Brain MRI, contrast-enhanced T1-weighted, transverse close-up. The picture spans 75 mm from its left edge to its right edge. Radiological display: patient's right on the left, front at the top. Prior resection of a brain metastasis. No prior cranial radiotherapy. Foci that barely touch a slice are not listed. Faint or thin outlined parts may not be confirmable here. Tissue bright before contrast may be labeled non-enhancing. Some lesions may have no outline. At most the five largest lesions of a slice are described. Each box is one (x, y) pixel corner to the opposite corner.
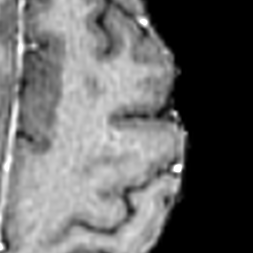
Findings: A lesion in the left frontal lobe measures 2 mm. It is faint on this slice. In the picture: box (114, 132) to (120, 137).
Impression: Faint lesion in the left frontal lobe.